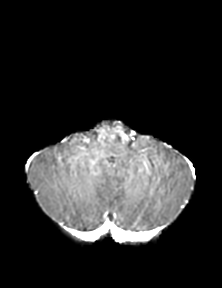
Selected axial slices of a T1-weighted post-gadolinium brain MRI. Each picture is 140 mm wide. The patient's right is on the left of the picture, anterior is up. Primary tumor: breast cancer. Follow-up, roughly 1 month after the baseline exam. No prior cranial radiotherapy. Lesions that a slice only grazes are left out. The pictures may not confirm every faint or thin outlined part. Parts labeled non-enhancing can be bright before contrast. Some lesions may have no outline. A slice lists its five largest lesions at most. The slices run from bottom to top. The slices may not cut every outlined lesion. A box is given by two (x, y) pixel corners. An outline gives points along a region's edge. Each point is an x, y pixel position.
Slice 1: No metastasis recorded here.
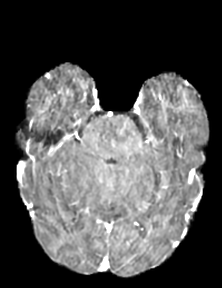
Slice 2: No metastasis is outlined at this level.
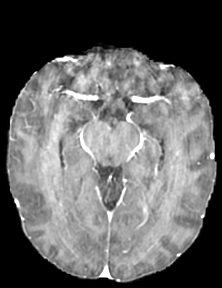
Slice 3: No metastasis recorded here.
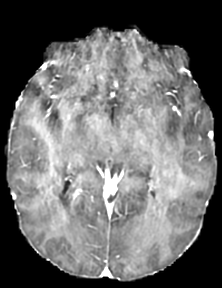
Slice 4: Lesion in the left frontal lobe, 11 × 7 mm, box (148, 58)-(159, 72).
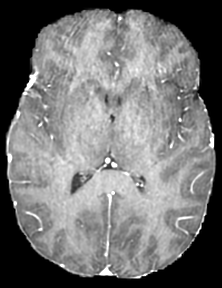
Slice 5: No lesion marked on this slice.
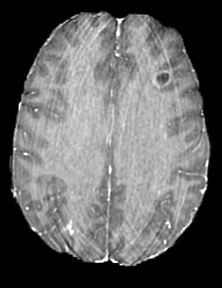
Slice 6: Poorly enhancing lesion in the left frontal lobe, 14 × 11 mm, box (151, 70)-(172, 89).
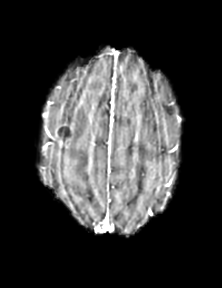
Slice 7: Centrally non-enhancing metastasis in the right frontal lobe, 15 × 13 mm.
The exam shows three outlined metastases, 2.1 mL in all. The largest by volume lies in the right frontal lobe and measures 15 × 13 mm.